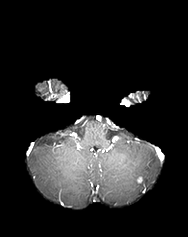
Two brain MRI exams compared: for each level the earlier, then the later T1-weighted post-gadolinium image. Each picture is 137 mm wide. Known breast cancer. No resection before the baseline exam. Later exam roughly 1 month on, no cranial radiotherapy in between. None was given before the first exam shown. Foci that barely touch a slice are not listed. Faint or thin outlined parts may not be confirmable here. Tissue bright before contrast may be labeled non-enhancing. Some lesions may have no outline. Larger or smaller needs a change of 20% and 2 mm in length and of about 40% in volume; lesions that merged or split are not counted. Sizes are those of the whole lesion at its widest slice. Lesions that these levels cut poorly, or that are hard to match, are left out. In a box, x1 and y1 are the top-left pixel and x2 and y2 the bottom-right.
Level 1, earlier: lesion in the left cerebellar hemisphere, 6 mm, box x1=136 y1=176 x2=143 y2=184.
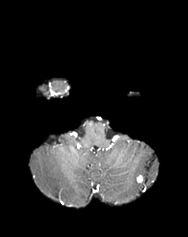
Level 1, later: the lesion in the left cerebellar hemisphere measures 7 mm against 6 mm before (volume 0.07 to 0.10 mL), box x1=135 y1=174 x2=143 y2=183.
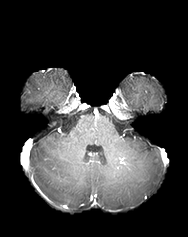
Level 2, earlier: lesion in the left cerebellar hemisphere, 4 mm, faint, box x1=154 y1=159 x2=159 y2=162.
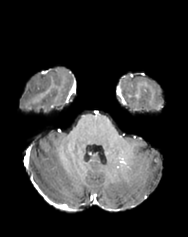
Level 2, later: the lesion in the left cerebellar hemisphere measures 5 mm against 4 mm before (volume 0.02 to 0.04 mL), box x1=154 y1=158 x2=159 y2=162.
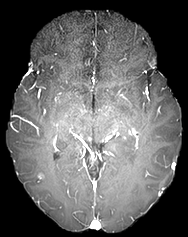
Level 3, earlier: lesion in the right temporo-occipital region, 6 mm, box x1=37 y1=172 x2=44 y2=180; lesion in the brainstem, 4 mm, box x1=88 y1=137 x2=91 y2=141.
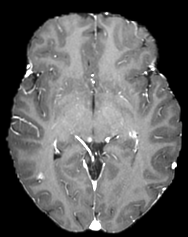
Level 3, later: the lesion in the right temporo-occipital region measures 8 mm, previously 6 mm (volume 0.06 to 0.10 mL), box x1=36 y1=171 x2=44 y2=179; the lesion in the brainstem shows no clear change in size (5 mm, previously 4 mm), box x1=87 y1=136 x2=92 y2=142.
- Among the lesions described: one stable.